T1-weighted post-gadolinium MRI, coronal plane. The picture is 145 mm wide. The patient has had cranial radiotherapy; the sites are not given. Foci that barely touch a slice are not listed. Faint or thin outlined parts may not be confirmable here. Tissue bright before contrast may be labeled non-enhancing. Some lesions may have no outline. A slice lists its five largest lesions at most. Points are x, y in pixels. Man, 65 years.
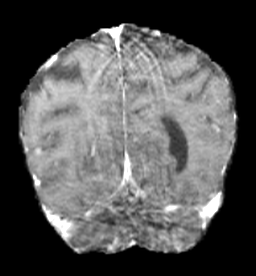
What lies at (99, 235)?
In the right cerebellar hemisphere there is enhancement along the surgical cavity, 25 × 19 mm in four parts.